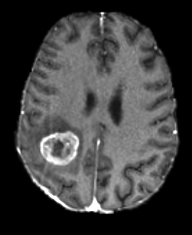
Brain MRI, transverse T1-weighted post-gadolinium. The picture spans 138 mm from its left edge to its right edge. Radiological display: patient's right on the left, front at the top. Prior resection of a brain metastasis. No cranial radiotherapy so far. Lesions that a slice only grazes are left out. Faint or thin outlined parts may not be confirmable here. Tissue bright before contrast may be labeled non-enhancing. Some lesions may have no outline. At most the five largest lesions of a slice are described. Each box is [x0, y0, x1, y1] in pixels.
{"lesion 1": "lesion in the right frontoparietal region, 31 × 29 mm, with a part labeled non-enhancing; box [40, 130, 79, 165]"}